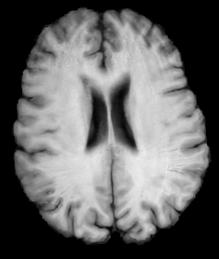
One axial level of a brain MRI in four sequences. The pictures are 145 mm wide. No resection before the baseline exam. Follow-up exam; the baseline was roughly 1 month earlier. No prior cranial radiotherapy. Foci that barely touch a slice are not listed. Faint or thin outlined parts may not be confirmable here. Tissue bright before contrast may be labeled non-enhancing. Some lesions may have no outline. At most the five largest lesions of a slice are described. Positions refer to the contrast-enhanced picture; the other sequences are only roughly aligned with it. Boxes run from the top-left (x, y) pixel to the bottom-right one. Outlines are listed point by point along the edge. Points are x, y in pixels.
Pre-contrast T1-weighted image.
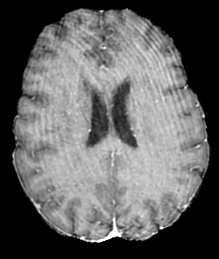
T1-weighted post-gadolinium image.
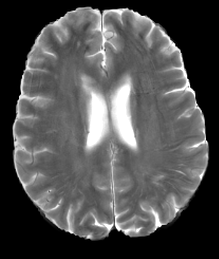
T2-weighted image.
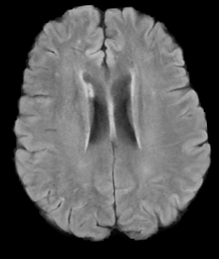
T2 FLAIR image.
Three lesions are outlined on this slice. A plaque-like enhancing deposit over the right parieto-occipital region measures 49 mm from end to end in three parts. Location in the picture: parts at box (20, 182) to (23, 185) and (32, 200) and outline 55,226 59,227 64,231 66,231 71,236 68,236 67,235 63,234 60,231 56,229. A sheet-like enhancing lesion over the left parieto-occipital region measures 7 mm from end to end in two parts. It is faint on this slice. Position: parts at box (143, 237) to (149, 240) and box (150, 234) to (152, 237). A thin, surface-based enhancing metastasis, 15 mm from end to end in two parts, lies over the left parieto-occipital region. Its enhancement is faint at this level. Position: parts at (168, 224) and outline 176,217 178,217 178,219 177,219 174,222.